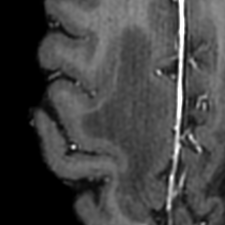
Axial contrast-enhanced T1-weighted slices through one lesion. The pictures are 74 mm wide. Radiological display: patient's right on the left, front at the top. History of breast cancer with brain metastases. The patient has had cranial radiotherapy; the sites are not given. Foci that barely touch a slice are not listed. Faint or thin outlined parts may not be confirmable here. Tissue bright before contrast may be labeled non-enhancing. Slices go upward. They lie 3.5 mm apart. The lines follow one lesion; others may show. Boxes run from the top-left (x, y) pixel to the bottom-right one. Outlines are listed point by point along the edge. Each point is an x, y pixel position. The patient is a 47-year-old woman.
Slice 1: the lesion has no outline here.
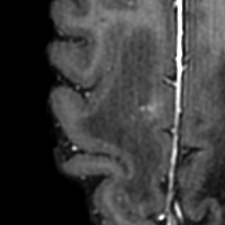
Slice 2: 4 mm, box (146, 102) to (158, 113).
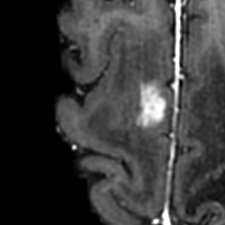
Slice 3: 16 × 12 mm, outline 149,81 157,82 169,102 169,109 161,124 155,128 141,128 136,122 138,87.
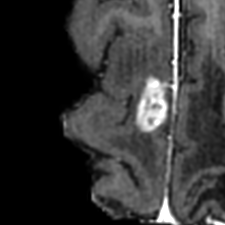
Slice 4: 20 × 11 mm, with a non-enhancing core, outline 148,74 158,77 169,91 169,118 155,133 143,134 134,125 134,116 138,94.
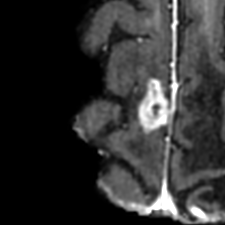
Slice 5: 19 × 12 mm, with a non-enhancing core, outline 150,78 162,81 171,105 171,120 167,126 145,134 136,118 136,108.
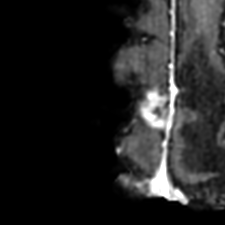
Slice 6: 14 × 11 mm, outline 155,85 169,99 169,118 161,128 150,128 138,115 138,106 145,92.
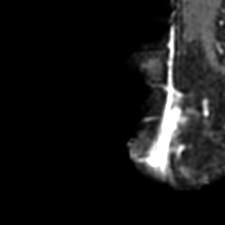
Slice 7: the lesion has no outline here.
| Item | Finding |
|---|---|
| Lesion | enhancing lesion in the right frontal lobe |
| Size | 20 × 11 mm axial, 18 mm high, 1.9 mL |
| Non-enhancing core | 8% |